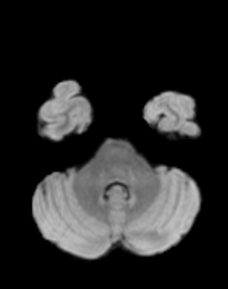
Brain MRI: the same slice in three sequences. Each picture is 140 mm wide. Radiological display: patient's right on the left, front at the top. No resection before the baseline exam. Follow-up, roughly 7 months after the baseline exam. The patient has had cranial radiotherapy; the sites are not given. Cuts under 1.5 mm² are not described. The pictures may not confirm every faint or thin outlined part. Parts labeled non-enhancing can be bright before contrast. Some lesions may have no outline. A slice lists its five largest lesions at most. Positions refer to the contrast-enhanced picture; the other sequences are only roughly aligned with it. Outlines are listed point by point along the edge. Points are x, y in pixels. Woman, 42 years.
FLAIR image.
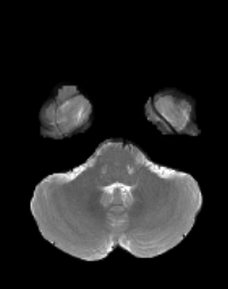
T2-weighted image.
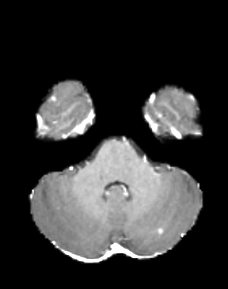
Contrast-enhanced T1-weighted image.
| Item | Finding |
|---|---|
| Lesion 1 | enhancing lesion in the left cerebellar hemisphere, 5 × 5 mm; outline (159, 227) (162, 227) (164, 229) (164, 232) (162, 235) (159, 235) (159, 234) (157, 233) (157, 228) |